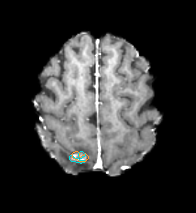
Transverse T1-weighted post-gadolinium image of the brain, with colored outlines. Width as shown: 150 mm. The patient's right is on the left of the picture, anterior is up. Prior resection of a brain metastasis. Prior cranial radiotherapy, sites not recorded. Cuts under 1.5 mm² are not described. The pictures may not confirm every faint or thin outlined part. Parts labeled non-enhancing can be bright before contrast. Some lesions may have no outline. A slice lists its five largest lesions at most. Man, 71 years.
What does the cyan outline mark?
Enhancing tissue at the cavity margin over the right frontoparietal region measures 12 mm from end to end in two parts.
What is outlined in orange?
A resection cavity of 13 × 6 mm lies in the right frontoparietal region.